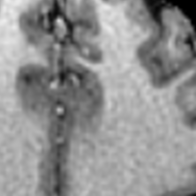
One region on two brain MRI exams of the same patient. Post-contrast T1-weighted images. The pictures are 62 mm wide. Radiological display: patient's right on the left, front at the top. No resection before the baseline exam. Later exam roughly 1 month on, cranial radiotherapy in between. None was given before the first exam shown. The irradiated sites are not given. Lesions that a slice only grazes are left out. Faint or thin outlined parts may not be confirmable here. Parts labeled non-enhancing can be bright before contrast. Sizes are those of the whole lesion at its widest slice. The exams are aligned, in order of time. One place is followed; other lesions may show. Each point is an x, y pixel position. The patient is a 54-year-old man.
First exam: 2 mm, 0.01 mL, faint, (84, 50).
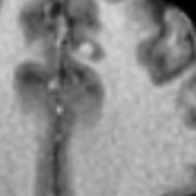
Second exam: 6 × 5 mm, 0.08 mL, (86, 49).
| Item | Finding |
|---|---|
| Lesion | metastasis in the left frontal lobe |
| Second exam | is larger: 6 mm, previously 2 mm (volume 0.01 to 0.08 mL) |